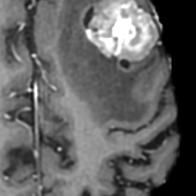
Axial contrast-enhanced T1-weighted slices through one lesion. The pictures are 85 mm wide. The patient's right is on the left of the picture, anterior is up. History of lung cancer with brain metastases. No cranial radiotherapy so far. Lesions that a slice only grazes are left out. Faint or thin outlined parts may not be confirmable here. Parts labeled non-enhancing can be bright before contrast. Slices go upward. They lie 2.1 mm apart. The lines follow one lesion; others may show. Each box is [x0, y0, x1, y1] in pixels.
Slice 1: the lesion has no outline here.
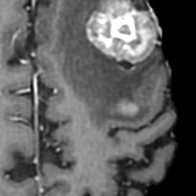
Slice 2: 13 × 9 mm, box [110, 98, 140, 117].
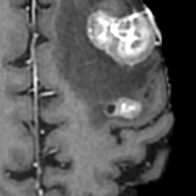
Slice 3: 18 × 11 mm, box [102, 98, 143, 120].
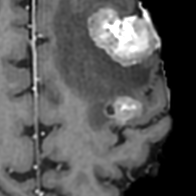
Slice 4: 18 × 14 mm, box [102, 94, 143, 125].
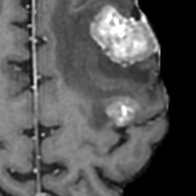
Slice 5: 16 × 14 mm, box [106, 94, 141, 127].
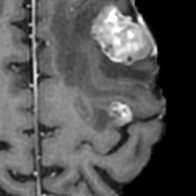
Slice 6: 13 × 10 mm, box [106, 101, 135, 125].
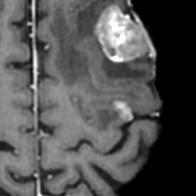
Slice 7: 12 × 7 mm, box [112, 101, 133, 122].
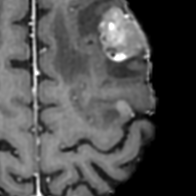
Slice 8: 10 × 8 mm, box [113, 99, 133, 117].
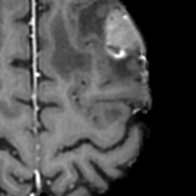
Slice 9: the lesion has no outline here.
- There is an enhancing lesion in the left frontoparietal region.
- It measures 18 × 14 mm in the axial plane and 16 mm in total height, with a volume of 1.4 mL.